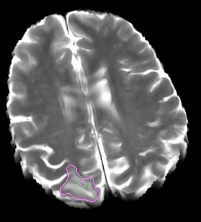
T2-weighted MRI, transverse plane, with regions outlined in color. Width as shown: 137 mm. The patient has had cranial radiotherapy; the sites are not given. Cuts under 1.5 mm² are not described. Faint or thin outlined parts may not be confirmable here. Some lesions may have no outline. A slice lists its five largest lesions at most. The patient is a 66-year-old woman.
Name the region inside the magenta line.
T2-bright signal (edema or treatment change), covering 3.3 cm² of this slice.
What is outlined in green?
Outlined tumor tissue in the right parieto-occipital region measures 6 × 5 mm.